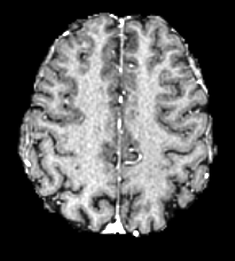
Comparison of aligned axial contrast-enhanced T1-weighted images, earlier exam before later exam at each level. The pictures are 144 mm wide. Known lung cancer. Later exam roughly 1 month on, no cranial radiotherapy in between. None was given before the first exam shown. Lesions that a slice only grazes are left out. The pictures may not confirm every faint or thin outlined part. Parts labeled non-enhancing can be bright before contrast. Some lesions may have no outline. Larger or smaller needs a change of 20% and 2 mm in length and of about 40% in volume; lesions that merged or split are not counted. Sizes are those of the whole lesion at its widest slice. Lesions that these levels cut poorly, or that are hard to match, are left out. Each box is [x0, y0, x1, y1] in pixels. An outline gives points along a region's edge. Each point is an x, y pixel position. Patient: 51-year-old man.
Level 1, earlier: lesion in the right frontal lobe, 5 mm, box [63, 99, 70, 104].
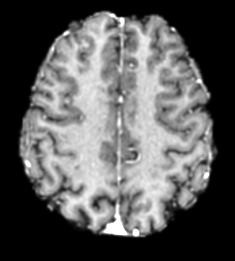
Level 1, later: the lesion in the right frontal lobe measures about the same, 5 mm, outline 66,97 72,99 69,104 65,104 64,101.
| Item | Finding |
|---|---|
| Outlined metastases | 1 earlier, 1 later |
| Their volume | 0.02 to 0.03 mL |
| Changes | one stable |